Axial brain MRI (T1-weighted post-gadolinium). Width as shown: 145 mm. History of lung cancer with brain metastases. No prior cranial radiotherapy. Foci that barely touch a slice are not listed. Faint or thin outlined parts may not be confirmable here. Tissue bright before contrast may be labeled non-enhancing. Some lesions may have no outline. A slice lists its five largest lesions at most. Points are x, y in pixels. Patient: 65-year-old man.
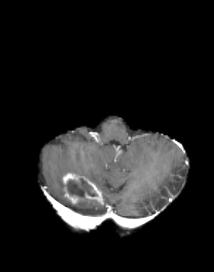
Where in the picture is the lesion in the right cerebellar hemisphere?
(66, 178).
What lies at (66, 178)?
There is enhancement along the surgical cavity in the right cerebellar hemisphere, measuring 34 mm long and up to 5 mm thick.
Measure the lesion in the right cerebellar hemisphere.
About 34 mm long and up to 5 mm thick.